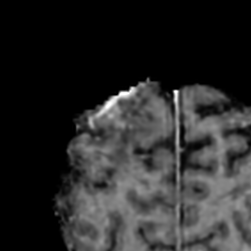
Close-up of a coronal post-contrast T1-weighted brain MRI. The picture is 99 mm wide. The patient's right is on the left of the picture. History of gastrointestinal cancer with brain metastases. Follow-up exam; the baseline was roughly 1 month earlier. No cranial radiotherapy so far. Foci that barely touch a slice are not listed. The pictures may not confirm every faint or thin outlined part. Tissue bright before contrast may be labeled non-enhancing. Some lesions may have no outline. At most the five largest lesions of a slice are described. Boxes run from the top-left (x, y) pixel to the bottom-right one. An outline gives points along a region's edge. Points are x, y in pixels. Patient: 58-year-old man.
A resection cavity of 9 × 5 mm lies in the right frontoparietal region. Position: box (128, 103) to (150, 115). In the right parietal lobe there is an enhancing nodule, 3 mm. Location in the picture: box (80, 133) to (88, 138). Enhancement along the surgical cavity, 26 mm from end to end in two parts, lies over the right frontoparietal region. In the picture: parts at box (88, 117) to (95, 129) and outline 137,83 140,86 136,88 136,92 131,97 120,98 119,102 110,108 110,111 104,113 101,111 108,97 112,97 120,90 126,90 131,86 135,86.